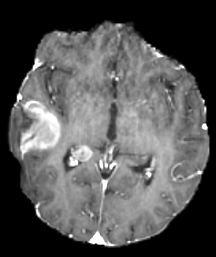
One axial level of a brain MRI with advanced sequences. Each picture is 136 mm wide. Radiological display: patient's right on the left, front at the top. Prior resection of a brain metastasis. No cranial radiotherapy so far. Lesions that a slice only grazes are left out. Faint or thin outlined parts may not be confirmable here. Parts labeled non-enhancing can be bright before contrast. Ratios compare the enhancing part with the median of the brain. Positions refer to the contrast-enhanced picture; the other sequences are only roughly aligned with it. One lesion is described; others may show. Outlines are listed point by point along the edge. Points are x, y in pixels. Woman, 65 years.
Post-contrast T1-weighted image.
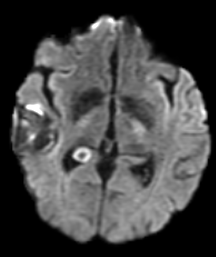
Diffusion-weighted image.
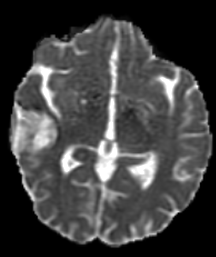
ADC map.
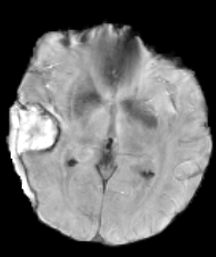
Susceptibility-weighted image.
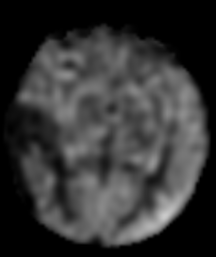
ASL perfusion image.
In the right cerebral hemisphere there is a metastatic lesion, 16 × 11 mm. Position: outline 84,144 93,150 92,159 89,161 79,161 78,163 71,163 72,150. The ADC of the enhancing part is about 0.9 times that of brain. There is no marked susceptibility signal loss in it. The ASL signal of the enhancing part is about 1.2 times that of brain.